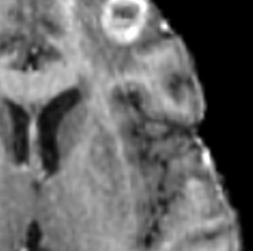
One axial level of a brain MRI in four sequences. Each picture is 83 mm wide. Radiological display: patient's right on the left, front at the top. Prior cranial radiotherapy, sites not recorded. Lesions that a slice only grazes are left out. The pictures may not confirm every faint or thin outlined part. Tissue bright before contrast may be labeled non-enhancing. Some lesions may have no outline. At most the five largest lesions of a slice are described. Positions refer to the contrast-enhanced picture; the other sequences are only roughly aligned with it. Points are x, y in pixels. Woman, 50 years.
Post-contrast T1-weighted image.
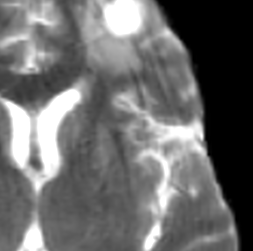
T2-weighted image.
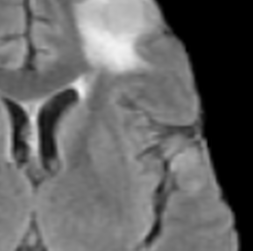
T2 FLAIR image.
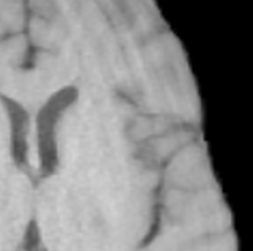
Unenhanced T1-weighted image.
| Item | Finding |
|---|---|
| Lesion 1 | enhancing lesion near the midline, 7 × 4 mm, edema 10 × 7 mm; (33, 129) |
| Lesion 2 | metastasis in the left frontal lobe, 18 × 17 mm in the part shown, rim-enhancing, edema 32 × 28 mm; (123, 20) |
| Lesion 3 | enhancing nodule in the left frontotemporal region, 8 × 7 mm; (194, 188) |